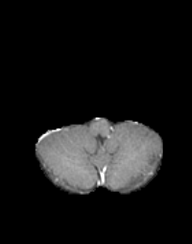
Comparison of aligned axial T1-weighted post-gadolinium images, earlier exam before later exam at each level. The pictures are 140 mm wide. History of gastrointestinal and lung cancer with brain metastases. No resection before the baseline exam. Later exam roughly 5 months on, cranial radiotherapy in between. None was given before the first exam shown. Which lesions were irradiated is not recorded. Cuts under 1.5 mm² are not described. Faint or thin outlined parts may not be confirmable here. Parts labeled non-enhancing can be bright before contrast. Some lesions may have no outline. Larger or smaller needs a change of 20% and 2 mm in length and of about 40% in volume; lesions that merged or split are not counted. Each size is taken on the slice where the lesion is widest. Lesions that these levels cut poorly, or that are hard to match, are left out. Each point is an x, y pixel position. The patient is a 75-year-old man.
Level 1, earlier: no lesion outlined.
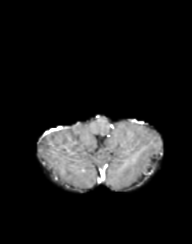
Level 1, later: the lesion in the right medial cerebellum was not there before and measures 2 mm, (83, 170).
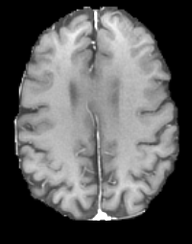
Level 2, earlier: no lesion outlined.
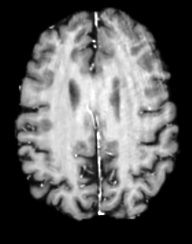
Level 2, later: the lesion in the left frontal lobe has newly appeared (3 mm), (149, 108).
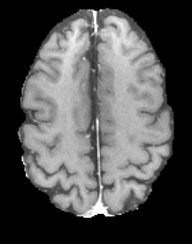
Level 3, earlier: no lesion outlined.
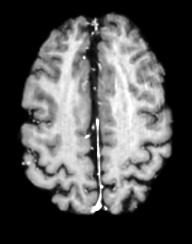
Level 3, later: the lesion in the right parietal lobe is new, measuring 4 mm, (27, 162).
- Among the lesions described: three new.